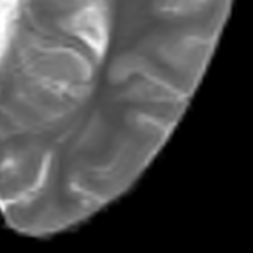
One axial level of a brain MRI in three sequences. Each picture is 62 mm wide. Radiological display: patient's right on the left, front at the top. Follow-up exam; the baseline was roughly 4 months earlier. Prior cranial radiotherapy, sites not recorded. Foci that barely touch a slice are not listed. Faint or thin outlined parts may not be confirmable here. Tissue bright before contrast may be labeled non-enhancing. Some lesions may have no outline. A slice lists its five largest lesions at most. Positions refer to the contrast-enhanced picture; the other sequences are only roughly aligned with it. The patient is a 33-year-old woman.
T2-weighted image.
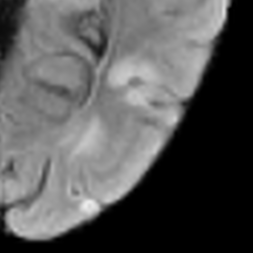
T2 FLAIR image.
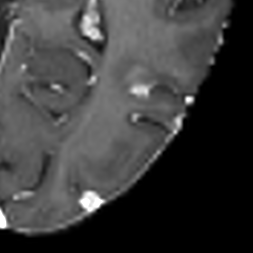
Post-contrast T1-weighted image.
An enhancing metastasis in the left occipital lobe measures 6 × 6 mm. There is an enhancing lesion in the left temporo-occipital region, measuring 8 × 7 mm. Surrounding edema measures 13 × 12 mm on this slice.